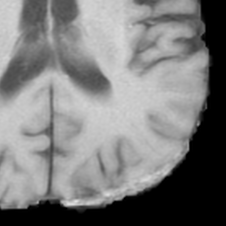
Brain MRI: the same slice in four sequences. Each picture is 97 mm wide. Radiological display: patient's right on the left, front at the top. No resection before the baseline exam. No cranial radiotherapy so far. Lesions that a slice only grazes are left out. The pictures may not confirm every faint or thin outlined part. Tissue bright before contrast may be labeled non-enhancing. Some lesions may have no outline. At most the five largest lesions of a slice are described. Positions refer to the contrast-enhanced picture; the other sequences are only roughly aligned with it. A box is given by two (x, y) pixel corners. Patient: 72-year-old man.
Pre-contrast T1-weighted image.
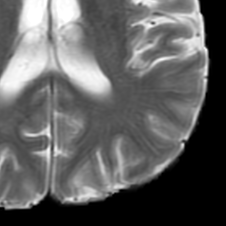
T2-weighted image.
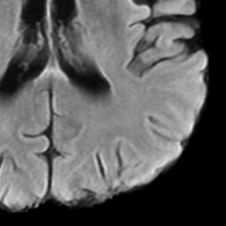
T2 FLAIR image.
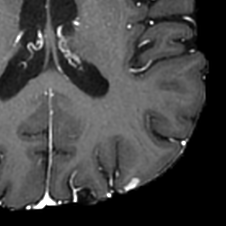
Post-contrast T1-weighted image.
Findings: There is an enhancing metastasis in the left parieto-occipital region, measuring 8 × 4 mm. In the picture: box (124, 178)-(140, 192).
Impression: Metastatic lesion in the left parieto-occipital region.